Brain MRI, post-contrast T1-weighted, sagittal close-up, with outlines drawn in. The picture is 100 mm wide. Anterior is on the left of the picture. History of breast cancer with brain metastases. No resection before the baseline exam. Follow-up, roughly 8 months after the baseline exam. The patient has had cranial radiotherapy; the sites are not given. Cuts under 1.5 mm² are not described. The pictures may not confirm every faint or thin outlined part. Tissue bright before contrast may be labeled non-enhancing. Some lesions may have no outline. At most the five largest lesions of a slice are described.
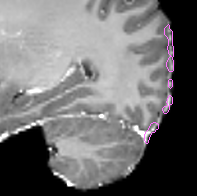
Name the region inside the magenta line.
Over the right cerebral hemisphere there is a sheet-like enhancing lesion, 61 mm from end to end in four parts.